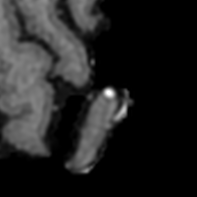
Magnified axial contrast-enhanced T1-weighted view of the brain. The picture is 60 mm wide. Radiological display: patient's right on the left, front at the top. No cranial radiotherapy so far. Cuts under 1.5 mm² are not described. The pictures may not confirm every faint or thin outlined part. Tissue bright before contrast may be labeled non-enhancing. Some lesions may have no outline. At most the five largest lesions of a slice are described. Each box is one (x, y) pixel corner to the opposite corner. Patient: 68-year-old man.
Findings: A metastasis, 4 mm, lies in the left frontal region. Position: box (104, 88) to (115, 100).
Impression: Enhancing lesion in the left frontal region.